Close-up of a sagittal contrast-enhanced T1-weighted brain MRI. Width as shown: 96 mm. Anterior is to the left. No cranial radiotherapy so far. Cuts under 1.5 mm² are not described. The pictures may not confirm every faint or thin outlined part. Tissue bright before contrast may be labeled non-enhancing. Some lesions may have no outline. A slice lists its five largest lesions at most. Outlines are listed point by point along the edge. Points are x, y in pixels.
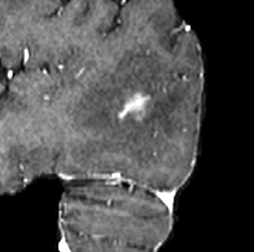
An enhancing metastasis in the left temporoparietal region measures 15 × 13 mm. Location in the picture: outline 129,88 139,88 142,92 150,95 148,112 141,122 136,122 132,118 126,118 121,122 118,118 118,111 122,108 122,103.